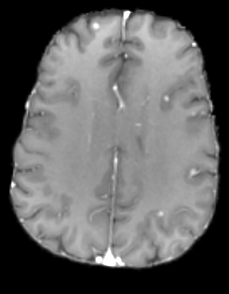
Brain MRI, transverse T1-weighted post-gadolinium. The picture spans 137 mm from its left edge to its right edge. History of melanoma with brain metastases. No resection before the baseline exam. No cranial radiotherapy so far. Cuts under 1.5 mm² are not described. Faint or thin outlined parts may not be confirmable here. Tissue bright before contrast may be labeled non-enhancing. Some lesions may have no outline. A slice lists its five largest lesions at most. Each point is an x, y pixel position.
{"outlined lesions": 5, "lesion 1": "enhancing lesion in the right frontal lobe, 6 × 5 mm; (94, 25)", "lesion 2": "poorly enhancing lesion in the left parietal lobe, 5 mm; (160, 213)", "lesion 3": "enhancing lesion in the left fronto-insular region, 4 mm; (166, 97)", "lesion 4": "metastasis in the left parietal lobe, 5 mm; (193, 171)", "lesion 5": "faint lesion in the left frontal lobe, 2 mm; (193, 112)"}